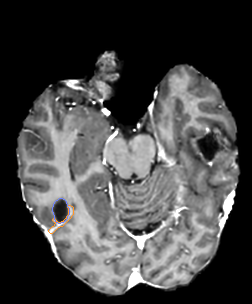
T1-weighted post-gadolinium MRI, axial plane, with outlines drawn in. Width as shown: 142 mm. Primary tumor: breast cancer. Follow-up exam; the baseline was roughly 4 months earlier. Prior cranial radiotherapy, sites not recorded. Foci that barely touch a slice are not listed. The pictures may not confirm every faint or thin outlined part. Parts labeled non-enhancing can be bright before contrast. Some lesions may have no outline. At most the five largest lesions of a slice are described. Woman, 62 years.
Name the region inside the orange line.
Enhancement along the surgical cavity, 19 mm long and up to 2 mm thick, lies in the right temporal lobe.
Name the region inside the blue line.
A resection cavity of 14 × 10 mm lies in the right temporal lobe.